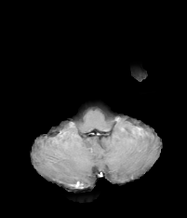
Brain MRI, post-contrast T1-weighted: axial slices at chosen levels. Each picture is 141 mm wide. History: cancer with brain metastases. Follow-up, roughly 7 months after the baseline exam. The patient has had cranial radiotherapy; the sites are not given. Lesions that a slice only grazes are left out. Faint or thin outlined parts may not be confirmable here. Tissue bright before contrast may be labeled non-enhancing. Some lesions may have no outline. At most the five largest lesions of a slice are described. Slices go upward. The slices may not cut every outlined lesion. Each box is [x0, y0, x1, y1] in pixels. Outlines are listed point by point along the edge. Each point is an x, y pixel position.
Slice 1: No lesion marked on this slice.
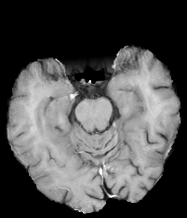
Slice 2: No lesion marked on this slice.
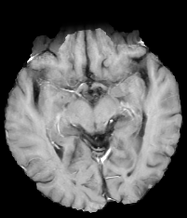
Slice 3: Largely non-enhancing lesion at the surface of the left occipital region, 6 × 5 mm, (150, 187).
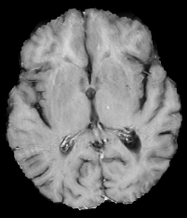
Slice 4: No metastasis is outlined at this level.
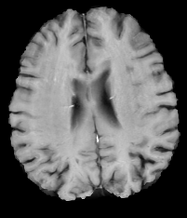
Slice 5: No metastasis is outlined at this level.
A single metastasis is outlined at the surface of the left occipital region: 6 × 5 mm, 0.11 mL.